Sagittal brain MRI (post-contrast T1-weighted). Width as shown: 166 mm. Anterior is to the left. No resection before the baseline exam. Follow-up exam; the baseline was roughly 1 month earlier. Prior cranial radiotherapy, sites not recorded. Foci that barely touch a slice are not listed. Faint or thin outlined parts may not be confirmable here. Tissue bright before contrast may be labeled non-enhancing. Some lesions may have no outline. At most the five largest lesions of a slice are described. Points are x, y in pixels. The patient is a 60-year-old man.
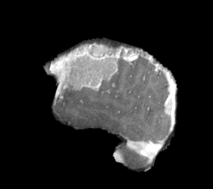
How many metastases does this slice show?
One: 110 mm from end to end in three parts over the right cerebral hemisphere.
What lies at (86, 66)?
Over the right cerebral hemisphere there is a sheet-like enhancing lesion, 110 mm from end to end in three parts. It has a part labeled non-enhancing.